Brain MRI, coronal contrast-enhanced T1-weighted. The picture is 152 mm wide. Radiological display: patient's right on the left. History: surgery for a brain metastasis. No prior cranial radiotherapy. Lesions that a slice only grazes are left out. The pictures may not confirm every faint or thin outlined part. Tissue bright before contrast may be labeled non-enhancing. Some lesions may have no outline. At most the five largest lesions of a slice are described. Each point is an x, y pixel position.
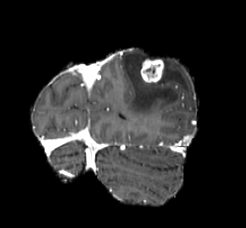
- In the left parieto-occipital region there is a metastatic lesion, 18 × 16 mm. In the picture: (151, 71).